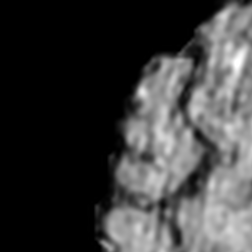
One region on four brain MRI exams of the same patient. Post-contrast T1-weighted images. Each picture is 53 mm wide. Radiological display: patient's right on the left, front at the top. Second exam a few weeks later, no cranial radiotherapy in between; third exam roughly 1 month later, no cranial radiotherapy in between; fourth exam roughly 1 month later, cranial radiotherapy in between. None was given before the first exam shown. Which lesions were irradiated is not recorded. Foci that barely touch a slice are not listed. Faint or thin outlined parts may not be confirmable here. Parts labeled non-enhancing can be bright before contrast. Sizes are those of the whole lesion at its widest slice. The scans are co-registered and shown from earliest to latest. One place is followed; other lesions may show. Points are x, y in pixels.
First exam: 3 mm, 0.007 mL, (140, 92).
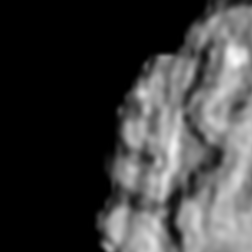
Second exam: 4 mm, 0.02 mL, (141, 94).
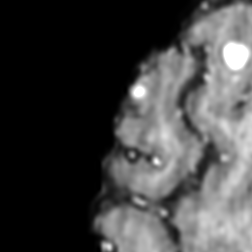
Third exam: 4 mm, 0.03 mL, (138, 93).
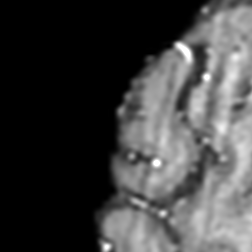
Fourth exam: no lesion outlined at this place.
- Target: a metastasis in the right frontal region.
- On the second exam, it measures 4 mm, previously 3 mm (volume 0.007 to 0.02 mL).
- On the third exam, it measures 4 mm, previously 4 mm (volume 0.02 to 0.03 mL).
- On the fourth exam, it has no outline now; it measured 4 mm.